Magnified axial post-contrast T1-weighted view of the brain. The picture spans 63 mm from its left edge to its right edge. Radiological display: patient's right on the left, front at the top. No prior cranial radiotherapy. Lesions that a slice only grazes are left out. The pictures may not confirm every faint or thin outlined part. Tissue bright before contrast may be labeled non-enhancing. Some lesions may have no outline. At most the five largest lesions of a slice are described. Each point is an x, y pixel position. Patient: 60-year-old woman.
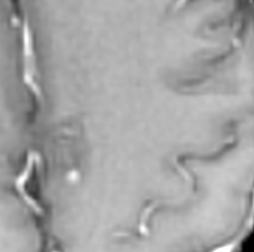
- An enhancing lesion, 5 mm, lies in the left cerebral hemisphere. Position: (71, 175).